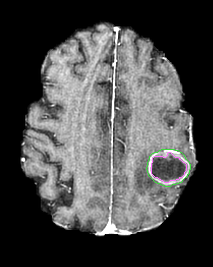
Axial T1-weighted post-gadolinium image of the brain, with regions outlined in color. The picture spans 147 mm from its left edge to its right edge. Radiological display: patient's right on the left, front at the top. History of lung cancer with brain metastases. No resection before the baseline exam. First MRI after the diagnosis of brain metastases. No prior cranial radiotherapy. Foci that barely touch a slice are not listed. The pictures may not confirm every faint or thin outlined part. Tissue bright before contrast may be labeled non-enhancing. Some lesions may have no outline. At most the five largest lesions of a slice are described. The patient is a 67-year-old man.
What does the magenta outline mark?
The non-enhancing core, 24 × 19 mm.
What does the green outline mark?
There is a ring-enhancing lesion in the left frontoparietal region, measuring 30 × 25 mm. It is ring-enhancing.